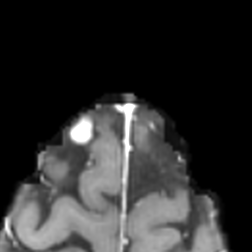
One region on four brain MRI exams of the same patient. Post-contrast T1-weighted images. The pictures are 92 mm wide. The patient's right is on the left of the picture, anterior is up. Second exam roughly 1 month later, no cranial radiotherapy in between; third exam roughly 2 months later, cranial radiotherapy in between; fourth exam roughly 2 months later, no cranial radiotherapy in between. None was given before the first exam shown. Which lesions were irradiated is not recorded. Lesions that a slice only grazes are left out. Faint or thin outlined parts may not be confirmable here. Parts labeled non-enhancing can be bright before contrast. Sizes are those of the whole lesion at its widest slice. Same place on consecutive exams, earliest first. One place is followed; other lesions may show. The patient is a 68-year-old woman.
First exam: 13 × 10 mm, 0.39 mL.
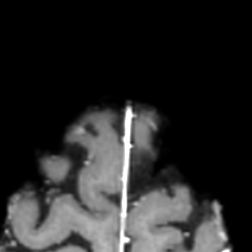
Second exam: 6 × 5 mm, 0.02 mL.
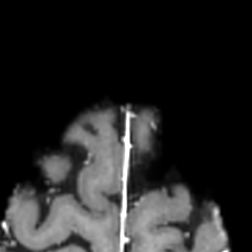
Third exam: no lesion outlined at this place.
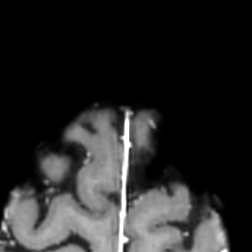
Fourth exam: no lesion outlined at this place.
Findings: Target: a metastasis in the right frontal region. On the second exam, it decreased from 13 to 6 mm. On the third exam, it is no longer outlined (previously 6 mm). On the fourth exam, it still has no outline.